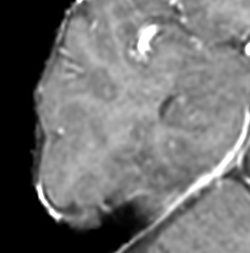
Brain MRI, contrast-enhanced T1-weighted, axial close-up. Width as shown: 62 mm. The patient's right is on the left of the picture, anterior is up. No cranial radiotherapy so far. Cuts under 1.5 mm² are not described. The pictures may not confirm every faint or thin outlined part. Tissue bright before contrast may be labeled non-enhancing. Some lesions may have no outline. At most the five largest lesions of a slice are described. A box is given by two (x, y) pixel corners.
- In the right temporal lobe there is a lesion, 2 mm. It barely stands out from the surrounding brain here. Location in the picture: box (178, 95)-(186, 103).